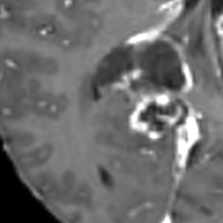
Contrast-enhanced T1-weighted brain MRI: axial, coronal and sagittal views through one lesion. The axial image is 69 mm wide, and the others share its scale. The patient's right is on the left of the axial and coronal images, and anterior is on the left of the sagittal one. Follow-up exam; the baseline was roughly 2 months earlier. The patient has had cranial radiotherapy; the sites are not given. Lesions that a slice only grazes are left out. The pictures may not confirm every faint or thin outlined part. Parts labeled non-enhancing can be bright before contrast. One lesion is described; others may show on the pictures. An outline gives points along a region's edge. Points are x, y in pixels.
Axial: 33 × 25 mm, outline 159,34 179,43 186,55 188,67 193,71 193,86 175,104 181,109 179,121 166,131 164,137 150,140 139,131 129,130 129,102 123,93 113,92 111,84 121,72 127,72 135,65 149,72 147,83 135,84 136,88 170,88 181,83 179,64 163,43 156,43 144,50 129,46 131,42 154,40, leaving out outline 152,106 174,107 173,115 159,115 157,116 162,118 164,122 163,127 157,131 150,128 150,122 154,120 153,118 151,118 149,122 141,121 143,112.
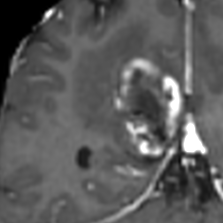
Coronal: 31 × 22 mm, outline 137,56 154,59 179,82 181,91 179,128 167,143 163,99 168,101 171,93 163,89 163,82 158,78 143,81 140,72 134,76 134,93 129,97 134,106 132,112 135,117 149,122 150,134 154,137 150,145 163,146 163,153 158,156 141,156 140,149 129,142 124,117 113,108 111,99 113,82 120,68.
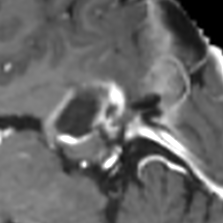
Sagittal: 28 × 21 mm, outline 83,75 123,83 126,115 116,136 103,132 83,146 64,146 42,131 41,120, leaving out outline 86,94 95,99 92,130 81,136 62,131 57,123 61,120 65,108 80,95.
Findings: The images show enhancing tissue at the cavity margin in the right cerebral hemisphere. It extends over 33 mm in the axial plane and 36 mm in height; volume 6.4 mL.